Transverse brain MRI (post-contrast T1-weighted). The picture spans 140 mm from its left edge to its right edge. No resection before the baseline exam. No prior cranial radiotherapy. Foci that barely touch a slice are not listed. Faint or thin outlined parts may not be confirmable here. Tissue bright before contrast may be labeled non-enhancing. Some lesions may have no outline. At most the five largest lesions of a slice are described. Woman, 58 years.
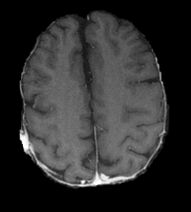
Over the right parietal region there is a plaque-like enhancing deposit, 18 mm long and up to 6 mm thick.